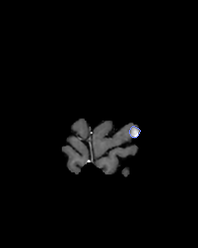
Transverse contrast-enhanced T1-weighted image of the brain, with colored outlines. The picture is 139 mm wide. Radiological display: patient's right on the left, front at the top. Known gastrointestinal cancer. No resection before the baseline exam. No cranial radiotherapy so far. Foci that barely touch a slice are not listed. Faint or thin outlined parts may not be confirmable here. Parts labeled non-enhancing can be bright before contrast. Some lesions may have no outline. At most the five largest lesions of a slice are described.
Blue: tumor.
Findings: An enhancing lesion, 8 × 7 mm, lies in the left frontoparietal region.